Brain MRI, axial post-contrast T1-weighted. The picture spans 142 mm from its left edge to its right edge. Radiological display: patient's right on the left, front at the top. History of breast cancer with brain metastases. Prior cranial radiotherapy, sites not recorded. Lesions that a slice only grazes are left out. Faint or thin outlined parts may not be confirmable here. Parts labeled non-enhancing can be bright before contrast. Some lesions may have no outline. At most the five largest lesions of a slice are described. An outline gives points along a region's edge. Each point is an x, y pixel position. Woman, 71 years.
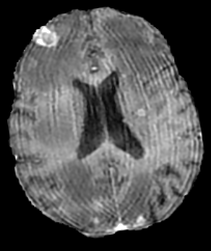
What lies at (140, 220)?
There is a metastasis in the left parieto-occipital region, measuring 10 × 8 mm.
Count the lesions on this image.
Five: 18 × 14 mm in the right frontal lobe, 9 × 8 mm in the right parietal lobe, 5 mm in the right parieto-occipital region, 10 × 8 mm in the left parieto-occipital region and 6 × 6 mm in the left subinsular region.
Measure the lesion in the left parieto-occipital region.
About 10 × 8 mm.